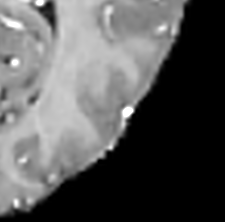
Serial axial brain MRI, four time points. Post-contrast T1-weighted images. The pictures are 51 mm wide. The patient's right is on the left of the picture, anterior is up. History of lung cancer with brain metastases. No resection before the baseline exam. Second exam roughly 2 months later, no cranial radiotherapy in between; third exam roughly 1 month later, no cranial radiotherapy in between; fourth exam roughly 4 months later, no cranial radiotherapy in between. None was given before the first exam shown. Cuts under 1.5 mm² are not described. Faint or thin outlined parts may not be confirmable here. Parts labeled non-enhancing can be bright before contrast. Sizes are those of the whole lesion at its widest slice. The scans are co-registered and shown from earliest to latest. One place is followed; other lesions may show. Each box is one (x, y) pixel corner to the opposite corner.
First exam: 2 mm, 0.005 mL, faint, box (48, 175) to (55, 184).
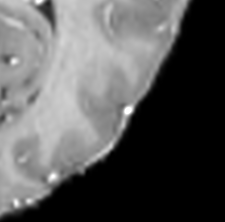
Second exam: 4 mm, 0.01 mL, box (49, 168) to (61, 181).
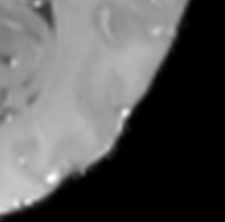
Third exam: 5 mm, 0.01 mL, box (45, 168) to (61, 184).
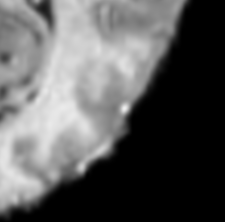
Fourth exam: 3 mm, 0.005 mL, faint, box (48, 171) to (61, 183).
Findings: Target: a lesion in the left occipital lobe. On the second exam, it measures 4 mm, previously 2 mm (volume 0.005 to 0.01 mL). On the third exam, it measures 5 mm against 4 mm before (volume 0.01 to 0.01 mL). On the fourth exam, it measures 3 mm against 5 mm before (volume 0.01 to 0.005 mL).